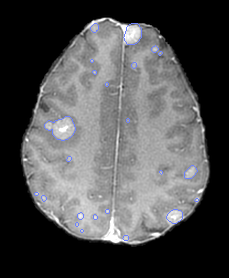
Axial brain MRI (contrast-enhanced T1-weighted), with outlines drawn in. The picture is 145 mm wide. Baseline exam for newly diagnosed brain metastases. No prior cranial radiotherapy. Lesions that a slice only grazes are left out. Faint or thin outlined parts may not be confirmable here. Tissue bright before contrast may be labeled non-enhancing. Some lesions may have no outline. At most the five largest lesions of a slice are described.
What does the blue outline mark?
In the right frontal lobe there is an enhancing metastasis, 19 × 15 mm. A metastasis, 6 × 5 mm, lies in the right frontal lobe. There is an enhancing lesion in the left frontal lobe, measuring 14 × 11 mm. In the left parietal lobe there is a metastatic lesion, 10 × 8 mm. A faint lesion in the left frontoparietal region measures 9 × 6 mm.